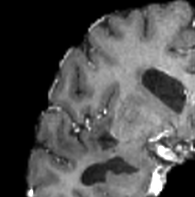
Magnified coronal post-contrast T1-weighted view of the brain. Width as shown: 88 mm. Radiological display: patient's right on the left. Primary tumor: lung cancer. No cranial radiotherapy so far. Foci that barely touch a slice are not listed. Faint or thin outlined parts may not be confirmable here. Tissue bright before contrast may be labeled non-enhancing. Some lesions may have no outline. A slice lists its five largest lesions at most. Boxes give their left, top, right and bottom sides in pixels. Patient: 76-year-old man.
Findings: A resection cavity of 9 × 8 mm lies in the right cerebral hemisphere. Position: box left=99, top=135, right=117, bottom=149.
Impression: Surgical cavity.